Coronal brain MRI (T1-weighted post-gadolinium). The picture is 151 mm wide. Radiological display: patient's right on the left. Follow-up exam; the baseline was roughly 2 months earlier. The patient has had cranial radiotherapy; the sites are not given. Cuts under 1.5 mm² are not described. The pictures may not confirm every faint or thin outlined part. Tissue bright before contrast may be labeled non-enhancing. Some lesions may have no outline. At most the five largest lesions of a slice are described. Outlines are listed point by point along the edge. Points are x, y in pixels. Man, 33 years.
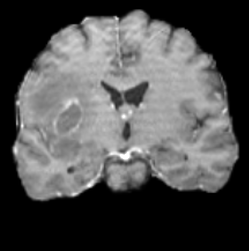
A poorly enhancing lesion, 28 × 19 mm, lies in the right cerebral hemisphere. Location in the picture: outline (69, 97) (79, 98) (84, 110) (82, 111) (84, 121) (74, 136) (70, 139) (59, 139) (54, 135) (53, 120) (62, 108) (59, 101).